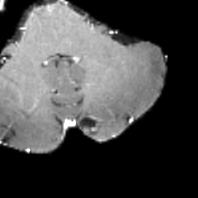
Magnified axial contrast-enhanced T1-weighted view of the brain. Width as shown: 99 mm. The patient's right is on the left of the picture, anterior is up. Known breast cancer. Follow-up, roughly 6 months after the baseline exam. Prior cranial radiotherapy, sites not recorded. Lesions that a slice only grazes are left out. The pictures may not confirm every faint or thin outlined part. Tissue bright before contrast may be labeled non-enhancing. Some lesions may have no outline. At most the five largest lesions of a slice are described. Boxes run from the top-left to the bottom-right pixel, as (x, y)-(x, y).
{"cavity": "in the left cerebellar hemisphere, 10 × 7 mm; box (79, 117)-(97, 130)", "lesion 1": "enhancement along the surgical cavity in the left cerebellar hemisphere, 8 × 5 mm in two parts, faint; parts at box (90, 116)-(98, 122) and box (91, 123)-(98, 131)"}